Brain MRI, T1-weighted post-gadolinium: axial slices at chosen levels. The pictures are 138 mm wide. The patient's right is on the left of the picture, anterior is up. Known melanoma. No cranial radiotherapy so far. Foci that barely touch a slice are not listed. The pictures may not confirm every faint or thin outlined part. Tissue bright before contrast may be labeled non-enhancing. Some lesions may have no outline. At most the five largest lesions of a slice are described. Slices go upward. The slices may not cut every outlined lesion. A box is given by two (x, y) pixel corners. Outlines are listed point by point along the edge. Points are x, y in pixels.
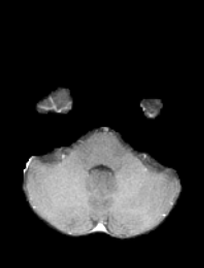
Slice 1: No lesion marked on this slice.
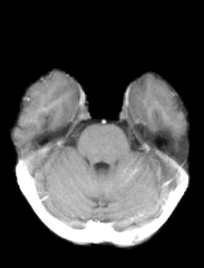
Slice 2: Faint lesion in the left temporal lobe, 7 × 5 mm, (180, 115).
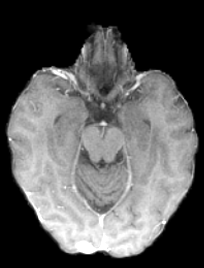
Slice 3: No metastasis recorded here.
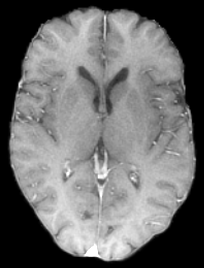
Slice 4: No metastasis is outlined at this level.
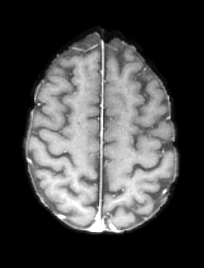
Slice 5: No lesion marked on this slice.
Findings: A single metastasis is outlined in the left temporal lobe: 7 × 5 mm, 0.17 mL.